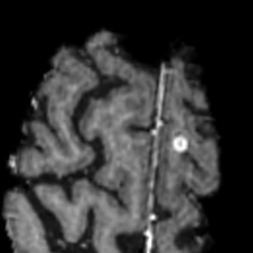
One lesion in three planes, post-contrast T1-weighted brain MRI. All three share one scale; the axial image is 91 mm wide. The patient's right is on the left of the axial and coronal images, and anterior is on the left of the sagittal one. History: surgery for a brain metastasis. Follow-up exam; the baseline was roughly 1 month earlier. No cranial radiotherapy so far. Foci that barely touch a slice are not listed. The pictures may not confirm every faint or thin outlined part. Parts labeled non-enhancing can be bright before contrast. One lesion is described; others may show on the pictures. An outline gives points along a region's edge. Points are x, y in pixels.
Axial: 7 × 7 mm, outline 178,134 188,138 188,149 184,153 173,151 169,145.
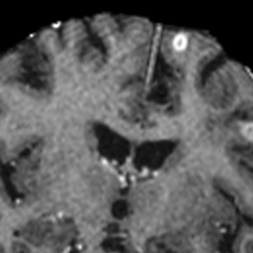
Coronal: 9 × 8 mm, outline 176,28 188,31 188,48 185,52 173,52 170,45 172,30.
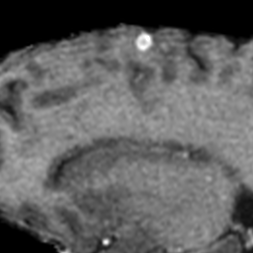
Sagittal: 9 × 7 mm, outline 141,28 151,31 153,37 153,46 149,52 138,52 135,44 137,30.
- There is an enhancing metastasis in the left frontal lobe.
- Overall size: 7 × 7 mm axially, 8 mm craniocaudally; volume 0.20 mL.